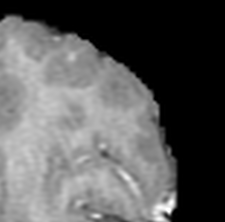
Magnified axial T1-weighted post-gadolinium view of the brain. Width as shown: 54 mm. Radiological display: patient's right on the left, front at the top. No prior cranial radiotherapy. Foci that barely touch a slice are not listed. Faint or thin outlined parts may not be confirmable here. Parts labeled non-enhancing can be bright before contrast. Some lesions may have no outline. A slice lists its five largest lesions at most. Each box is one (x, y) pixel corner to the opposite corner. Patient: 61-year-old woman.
A lesion in the left frontal lobe measures 4 mm. Its enhancement is faint at this level. Position: box (63, 51) to (75, 63).